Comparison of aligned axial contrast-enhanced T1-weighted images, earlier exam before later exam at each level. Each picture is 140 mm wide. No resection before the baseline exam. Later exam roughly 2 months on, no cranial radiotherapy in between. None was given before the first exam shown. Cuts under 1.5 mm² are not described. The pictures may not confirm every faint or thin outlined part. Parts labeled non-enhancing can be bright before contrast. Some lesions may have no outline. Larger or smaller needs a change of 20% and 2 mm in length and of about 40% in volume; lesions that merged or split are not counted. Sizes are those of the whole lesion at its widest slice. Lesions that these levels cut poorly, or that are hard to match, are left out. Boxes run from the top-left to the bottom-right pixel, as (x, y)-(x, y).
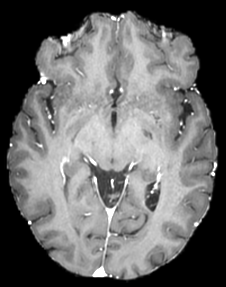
Level 1, earlier: lesion in the right temporal lobe, 2 mm, faint, box (43, 198)-(46, 202).
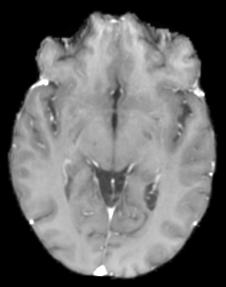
Level 1, later: the lesion in the right temporal lobe is not outlined any more (2 mm before).
{"changes": "one no longer outlined"}